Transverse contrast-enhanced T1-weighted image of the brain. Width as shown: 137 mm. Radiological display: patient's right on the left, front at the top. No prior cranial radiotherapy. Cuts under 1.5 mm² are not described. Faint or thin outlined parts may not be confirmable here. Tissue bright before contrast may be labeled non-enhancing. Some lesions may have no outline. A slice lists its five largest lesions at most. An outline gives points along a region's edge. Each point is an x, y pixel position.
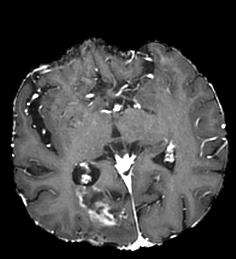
Postoperative cavity in the right parieto-occipital region, 30 × 23 mm. Position: outline 88,189 93,189 95,191 102,191 119,208 119,214 115,219 114,216 109,212 110,208 105,203 98,202 95,205 98,207 103,207 100,214 92,209 88,212 89,217 91,219 98,219 102,222 102,225 106,231 105,238 94,239 89,237 86,232 85,216 83,213 83,208 86,207 83,205 83,195 89,192 87,191. There is enhancing tissue at the cavity margin in the right parieto-occipital region, measuring 33 × 19 mm in six parts. Location in the picture: largest parts at outline 77,191 88,191 89,193 83,196 83,203 86,208 80,206 77,197 and outline 96,202 107,203 111,207 110,212 117,219 116,225 113,227 103,227 97,219 89,219 89,209 99,213 103,208 102,207 96,207 and outline 92,186 97,186 99,191 92,190.